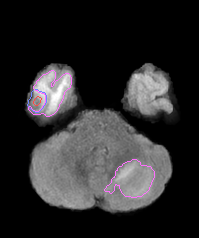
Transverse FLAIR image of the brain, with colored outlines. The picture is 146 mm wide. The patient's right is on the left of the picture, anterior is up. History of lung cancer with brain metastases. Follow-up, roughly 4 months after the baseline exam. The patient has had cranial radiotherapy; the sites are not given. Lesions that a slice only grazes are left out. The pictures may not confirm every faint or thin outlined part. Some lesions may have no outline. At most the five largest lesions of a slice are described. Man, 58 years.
Blue: tumor; red: non-enhancing core; magenta: FLAIR-bright signal (edema or treatment change).
In the right temporal lobe there is a metastasis, 16 × 14 mm. T2/FLAIR-bright signal around it, in keeping with edema, spans 39 × 27 mm.